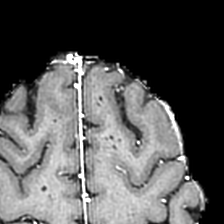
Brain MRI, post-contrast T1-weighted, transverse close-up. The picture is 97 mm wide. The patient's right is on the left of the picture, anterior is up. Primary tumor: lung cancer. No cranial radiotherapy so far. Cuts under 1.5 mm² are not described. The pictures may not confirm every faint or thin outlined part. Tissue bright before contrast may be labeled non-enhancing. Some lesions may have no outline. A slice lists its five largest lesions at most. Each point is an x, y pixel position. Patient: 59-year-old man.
{"lesion 1": "enhancing metastasis in the left frontal lobe, 5 × 2 mm; (107, 131)"}